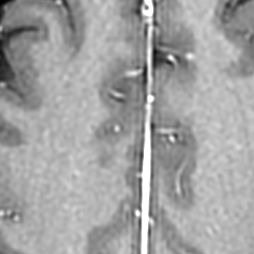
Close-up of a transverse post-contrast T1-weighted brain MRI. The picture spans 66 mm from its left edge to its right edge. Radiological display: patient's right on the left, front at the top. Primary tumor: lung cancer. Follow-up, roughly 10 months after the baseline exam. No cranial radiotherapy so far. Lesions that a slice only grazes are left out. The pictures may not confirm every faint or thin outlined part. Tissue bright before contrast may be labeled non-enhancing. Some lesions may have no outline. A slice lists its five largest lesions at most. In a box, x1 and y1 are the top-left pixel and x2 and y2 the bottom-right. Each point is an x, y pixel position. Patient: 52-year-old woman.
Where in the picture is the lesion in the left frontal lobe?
Box x1=186 y1=53 x2=195 y2=61.
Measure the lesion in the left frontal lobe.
About 2 mm.
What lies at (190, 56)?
There is a metastasis in the left frontal lobe, measuring 2 mm.